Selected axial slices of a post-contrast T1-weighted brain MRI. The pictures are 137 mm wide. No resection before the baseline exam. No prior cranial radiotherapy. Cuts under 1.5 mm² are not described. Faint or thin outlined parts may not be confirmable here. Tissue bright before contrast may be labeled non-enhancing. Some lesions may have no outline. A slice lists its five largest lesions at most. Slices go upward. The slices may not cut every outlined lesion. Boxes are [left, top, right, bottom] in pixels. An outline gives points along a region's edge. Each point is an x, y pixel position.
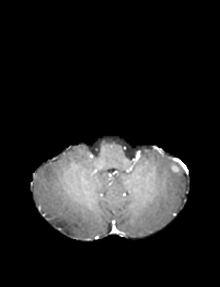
Slice 1: Metastasis in the left cerebellar hemisphere, 6 × 6 mm, outline 171,165 177,165 180,171 174,174 171,171.
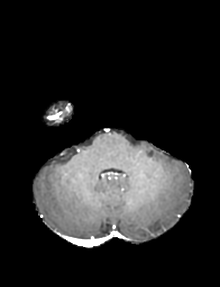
Slice 2: No metastasis recorded here.
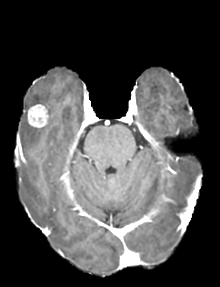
Slice 3: Metastasis in the right temporal lobe, 16 × 15 mm, outline 34,104 44,104 51,117 41,130 28,124 28,109.
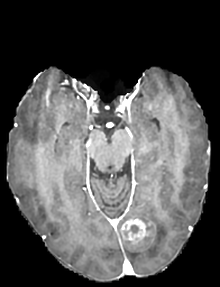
Slice 4: Enhancing mass in the left cerebral hemisphere, 25 × 23 mm, outline 135,215 148,216 157,229 154,241 142,253 137,249 134,249 133,253 127,250 120,232 123,222.
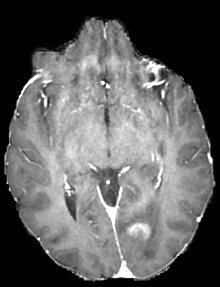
Slice 5: Enhancing lesion in the left cerebral hemisphere, 17 × 14 mm, outline 135,221 147,221 152,226 152,235 148,241 136,241 127,236 127,227.
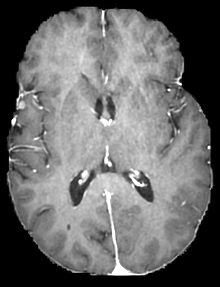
Slice 6: Enhancing lesion in the right frontal lobe, 6 × 5 mm, outline 21,100 27,103 24,110 17,108.
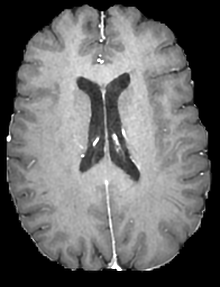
Slice 7: No metastasis recorded here.
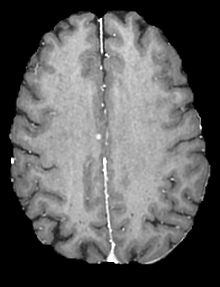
Slice 8: Enhancing metastasis near the midline, 4 mm, box [96, 134, 101, 140].
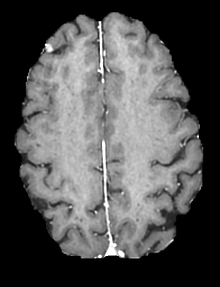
Slice 9: Metastasis at the surface of the right frontal lobe, 6 × 5 mm, outline 45,44 51,44 53,51 52,52 46,51.
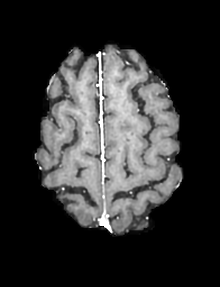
Slice 10: No metastasis recorded here.
Six metastases are outlined on this exam, with a total volume of 7.9 mL. The largest by volume, 25 × 23 mm, is in the left cerebral hemisphere. Five lie above the tentorium and one below it.